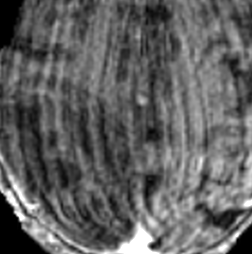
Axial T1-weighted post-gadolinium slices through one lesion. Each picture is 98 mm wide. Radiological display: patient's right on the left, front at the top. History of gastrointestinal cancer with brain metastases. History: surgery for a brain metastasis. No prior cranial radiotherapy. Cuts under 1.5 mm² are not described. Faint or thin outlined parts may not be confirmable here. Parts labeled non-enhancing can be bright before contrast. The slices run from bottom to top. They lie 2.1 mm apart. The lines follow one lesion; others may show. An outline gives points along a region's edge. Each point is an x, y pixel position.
Slice 1: the lesion has no outline here.
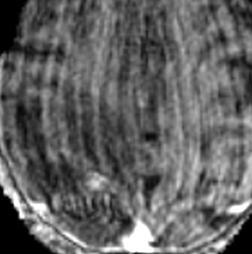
Slice 2: 6 × 4 mm, outline 94,173 104,175 106,180 103,182 99,182 97,179 96,181 92,181.
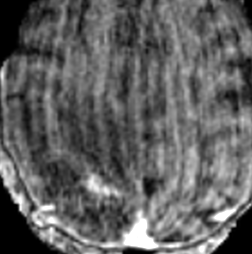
Slice 3: 13 mm long and up to 3 mm thick, outline 89,172 101,176 103,185 115,187 117,193 112,193 107,197 103,187 97,181 91,182 87,185.
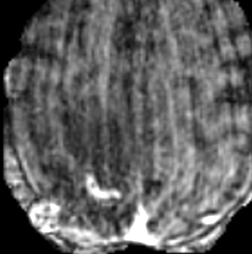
Slice 4: 16 × 6 mm in two parts, parts at outline 87,175 93,175 96,182 89,187 86,186 and outline 112,188 115,188 117,191 122,193 123,197 121,199 117,199 114,197 110,199 104,199 102,194 100,192 110,191.
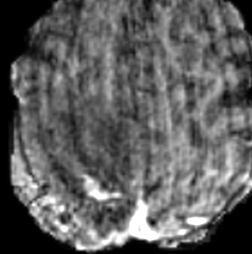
Slice 5: 18 mm long and up to 5 mm thick, outline 82,175 93,177 104,191 122,193 122,197 105,200 97,196 96,188 93,188 91,191 83,191.
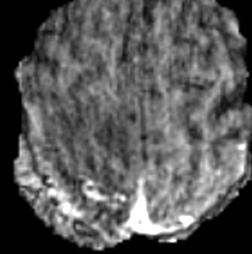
Slice 6: 11 × 7 mm, outline 88,180 98,184 99,191 106,200 87,197 83,193 83,183.
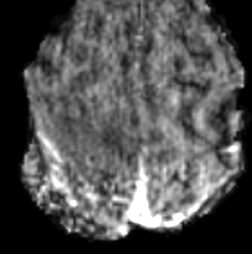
Slice 7: 6 × 2 mm, outline 83,193 91,193 93,196 97,197 97,200 88,199 84,197.
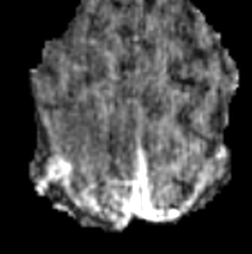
Slice 8: the lesion has no outline here.
There is enhancing tissue at the cavity margin in the right frontoparietal region. It extends over 18 mm in the axial plane and 13 mm in height; volume 0.41 mL.